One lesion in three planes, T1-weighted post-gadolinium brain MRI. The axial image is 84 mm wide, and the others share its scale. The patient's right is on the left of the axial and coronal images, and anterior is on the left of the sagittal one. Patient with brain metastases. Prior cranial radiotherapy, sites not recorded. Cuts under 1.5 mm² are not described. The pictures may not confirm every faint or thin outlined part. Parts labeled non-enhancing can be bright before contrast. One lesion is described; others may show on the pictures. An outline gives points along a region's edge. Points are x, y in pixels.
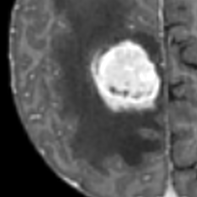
Axial: 35 × 31 mm, outline 121,39 147,49 162,81 157,104 146,113 110,113 93,84 93,54.
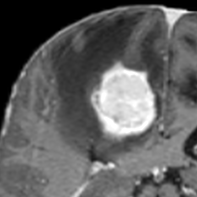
Coronal: 36 × 29 mm, outline 117,58 128,67 147,69 157,94 157,120 146,132 113,142 99,131 91,91.
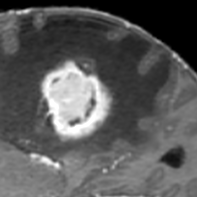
Sagittal: 35 × 33 mm, outline 66,60 76,61 88,75 97,75 113,96 113,108 105,123 89,137 73,142 61,142 54,134 52,121 45,116 47,105 39,94 44,74.
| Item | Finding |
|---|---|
| Lesion | enhancing metastasis in the right cerebral hemisphere |
| Size | 35 × 31 mm axial, 36 mm high, 15 mL |